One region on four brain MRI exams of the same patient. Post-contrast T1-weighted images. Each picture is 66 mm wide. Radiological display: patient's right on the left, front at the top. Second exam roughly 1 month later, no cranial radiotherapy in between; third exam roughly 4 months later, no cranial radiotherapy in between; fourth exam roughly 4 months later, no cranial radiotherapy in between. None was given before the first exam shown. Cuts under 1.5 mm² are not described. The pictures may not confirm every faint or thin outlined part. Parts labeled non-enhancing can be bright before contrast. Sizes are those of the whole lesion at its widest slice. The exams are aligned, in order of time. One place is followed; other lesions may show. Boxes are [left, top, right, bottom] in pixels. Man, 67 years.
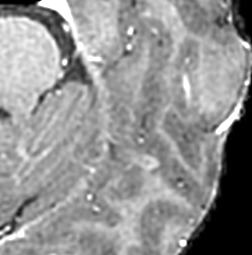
First exam: 5 × 4 mm, 0.03 mL, box [141, 157, 159, 171].
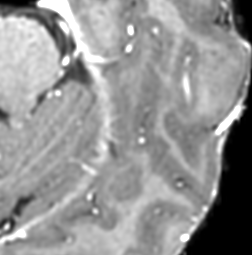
Second exam: no lesion outlined at this place.
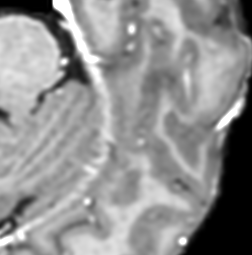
Third exam: no lesion outlined at this place.
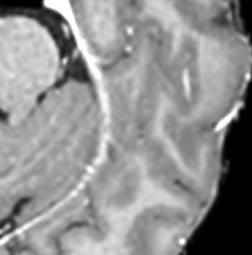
Fourth exam: no lesion outlined at this place.
- Target: a metastasis in the left temporal lobe.
- On the second exam, it is not outlined any more (5 mm before).
- On the third exam, it still has no outline.
- On the fourth exam, it still has no outline.